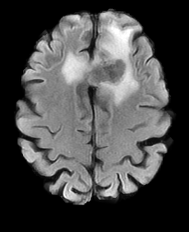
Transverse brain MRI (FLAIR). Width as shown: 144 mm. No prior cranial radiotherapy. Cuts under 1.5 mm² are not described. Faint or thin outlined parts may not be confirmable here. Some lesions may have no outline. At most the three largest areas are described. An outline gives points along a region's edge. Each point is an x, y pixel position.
Edema of 65 × 35 mm surrounds a 34 × 29 mm lesion in the left cerebral hemisphere. Extent of the bright signal: outline (113, 20) (117, 21) (122, 28) (135, 28) (130, 41) (130, 59) (133, 66) (133, 74) (139, 82) (138, 89) (120, 105) (115, 105) (112, 98) (108, 94) (103, 94) (98, 85) (120, 85) (126, 74) (126, 63) (122, 59) (105, 60) (105, 56) (101, 53) (98, 55) (97, 62) (92, 63) (98, 51) (100, 40) (107, 33) (105, 27). A further patch of bright signal, 25 × 22 mm, borders the same lesion. Extent of the bright signal: outline (69, 52) (84, 56) (89, 61) (86, 66) (87, 75) (85, 80) (73, 84) (67, 84) (62, 74) (63, 64).